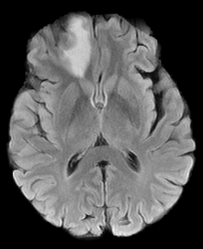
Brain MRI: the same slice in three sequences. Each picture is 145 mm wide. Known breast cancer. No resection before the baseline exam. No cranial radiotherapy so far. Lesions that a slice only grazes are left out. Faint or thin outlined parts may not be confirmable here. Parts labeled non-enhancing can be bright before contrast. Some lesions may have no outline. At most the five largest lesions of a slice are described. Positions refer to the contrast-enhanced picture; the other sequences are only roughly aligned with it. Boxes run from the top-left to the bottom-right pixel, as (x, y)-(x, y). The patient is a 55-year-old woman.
FLAIR image.
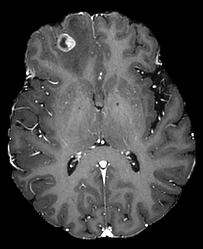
T1-weighted post-gadolinium image.
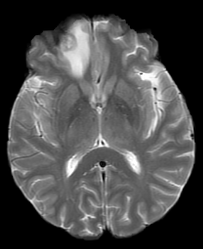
T2-weighted image.
{"lesion 1": "enhancing metastasis in the right frontal lobe, 16 × 13 mm, non-enhancing center, edema 43 × 23 mm; box (57, 32)-(76, 53)"}